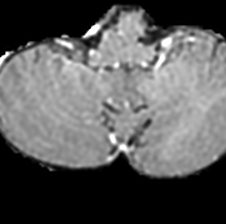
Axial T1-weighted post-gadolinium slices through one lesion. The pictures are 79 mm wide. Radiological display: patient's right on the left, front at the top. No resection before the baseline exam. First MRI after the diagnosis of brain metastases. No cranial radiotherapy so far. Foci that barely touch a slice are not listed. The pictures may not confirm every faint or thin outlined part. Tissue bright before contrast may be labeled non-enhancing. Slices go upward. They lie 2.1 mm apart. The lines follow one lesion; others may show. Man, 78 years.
Slice 1: the lesion has no outline here.
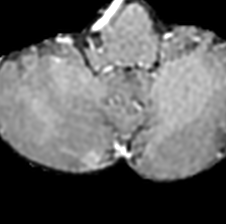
Slice 2: 5 mm.
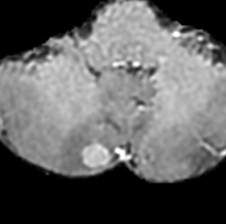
Slice 3: 11 × 11 mm.
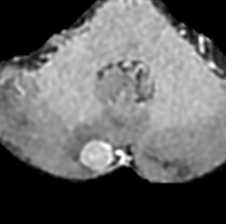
Slice 4: 13 × 12 mm.
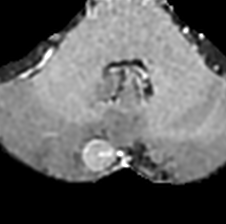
Slice 5: 12 × 12 mm.
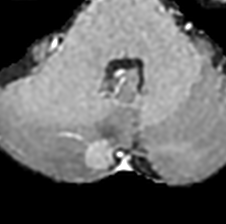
Slice 6: 12 × 10 mm.
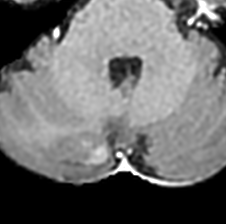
Slice 7: 9 × 7 mm.
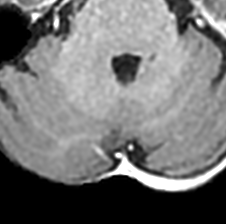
Slice 8: the lesion has no outline here.
- There is an enhancing metastasis in the right cerebellar hemisphere.
- Overall size: 13 × 12 mm axially, 13 mm craniocaudally; volume 0.88 mL.